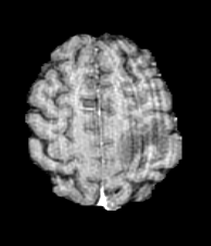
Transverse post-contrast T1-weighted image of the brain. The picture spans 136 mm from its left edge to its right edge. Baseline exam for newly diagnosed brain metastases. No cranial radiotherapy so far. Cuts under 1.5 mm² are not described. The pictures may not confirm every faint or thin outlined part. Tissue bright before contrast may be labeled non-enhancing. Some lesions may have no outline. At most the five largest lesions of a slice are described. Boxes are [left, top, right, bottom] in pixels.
- An enhancing metastasis in the left frontoparietal region measures 9 × 8 mm. Position: box [145, 145, 157, 159].